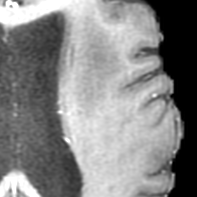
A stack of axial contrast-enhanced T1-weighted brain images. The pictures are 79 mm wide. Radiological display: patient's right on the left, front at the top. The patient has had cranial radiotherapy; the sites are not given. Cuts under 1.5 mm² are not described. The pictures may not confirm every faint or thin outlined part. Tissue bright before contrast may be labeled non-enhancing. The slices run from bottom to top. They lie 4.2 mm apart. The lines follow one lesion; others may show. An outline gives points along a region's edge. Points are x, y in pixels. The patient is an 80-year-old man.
Slice 1: the lesion has no outline here.
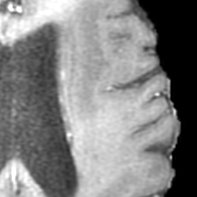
Slice 2: 15 mm long and up to 2 mm thick, faint, outline (167, 80) (171, 82) (171, 100) (176, 111) (175, 116) (170, 112) (170, 105) (167, 101).
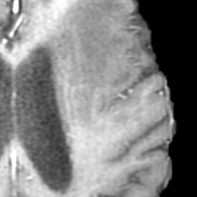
Slice 3: 15 mm long and up to 2 mm thick, faint, outline (167, 90) (168, 101) (171, 106) (172, 118) (174, 120) (174, 126) (173, 127) (170, 126) (170, 118) (167, 113).
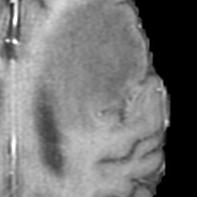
Slice 4: 16 mm long and up to 2 mm thick, faint, outline (162, 87) (167, 89) (167, 117) (170, 121) (170, 125) (167, 125) (167, 122) (165, 119) (165, 113) (163, 110) (163, 93) (161, 90).
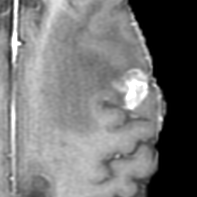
Slice 5: 47 mm from end to end in three parts, parts at outline (134, 67) (141, 67) (149, 76) (150, 94) (138, 108) (127, 110) (121, 106) (121, 95) (113, 88) (113, 80) (121, 79) and outline (131, 15) (134, 16) (134, 24) (136, 28) (139, 31) (139, 33) (142, 36) (144, 43) (146, 45) (146, 52) (148, 55) (148, 58) (151, 61) (152, 69) (150, 69) (149, 66) (146, 64) (146, 57) (144, 55) (144, 53) (142, 50) (142, 44) (139, 41) (139, 38) (137, 37) (134, 33) (134, 30) (132, 27) (132, 22) (130, 20) (130, 16) and outline (155, 86) (165, 103) (165, 114) (162, 118) (161, 129) (158, 129) (158, 97).
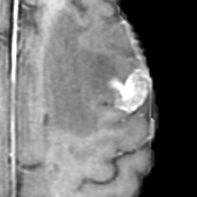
Slice 6: 46 mm long and up to 13 mm thick, outline (125, 26) (151, 76) (153, 85) (151, 116) (155, 121) (154, 137) (149, 132) (151, 122) (149, 95) (136, 111) (124, 113) (114, 106) (114, 92) (108, 85) (110, 78) (124, 80) (135, 69) (142, 68) (139, 59) (130, 47).
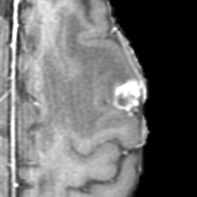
Slice 7: 45 mm from end to end in two parts, parts at outline (118, 35) (125, 40) (132, 59) (146, 82) (146, 98) (142, 98) (139, 106) (130, 112) (120, 111) (113, 106) (115, 85) (139, 78) (121, 48) and outline (143, 117) (146, 118) (146, 127) (148, 129) (146, 144) (142, 143) (142, 118).
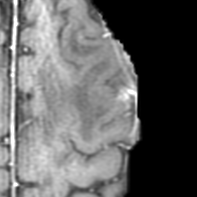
Slice 8: 41 mm from end to end in two parts, parts at outline (114, 43) (118, 47) (118, 50) (124, 63) (127, 66) (127, 71) (130, 73) (136, 83) (137, 88) (137, 114) (135, 115) (134, 114) (134, 98) (132, 96) (131, 97) (130, 101) (127, 104) (118, 102) (118, 94) (122, 90) (130, 89) (130, 81) (123, 72) (121, 63) (118, 60) (118, 55) (115, 52) (113, 47) and outline (138, 117) (139, 140) (136, 144) (132, 144) (130, 133) (134, 126) (134, 120).
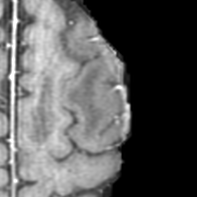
Slice 9: 42 mm from end to end in two parts, parts at outline (101, 40) (105, 42) (110, 50) (110, 53) (113, 56) (113, 61) (115, 63) (115, 69) (122, 74) (121, 84) (118, 83) (118, 81) (109, 70) (109, 64) (106, 59) (106, 54) (102, 47) and outline (123, 89) (127, 89) (128, 101) (130, 104) (130, 132) (127, 135) (126, 141) (121, 137) (125, 127) (125, 102) (122, 96).
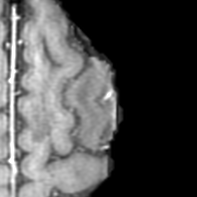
Slice 10: 28 mm from end to end in two parts, parts at outline (94, 60) (96, 63) (103, 69) (103, 71) (106, 73) (106, 76) (110, 82) (111, 88) (104, 83) (104, 81) (102, 79) (100, 74) (98, 73) (92, 66) (91, 61) and outline (114, 102) (115, 103) (115, 127) (111, 128) (111, 119) (113, 116) (111, 114) (110, 104).
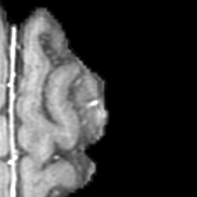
Slice 11: the lesion has no outline here.
- The images show a thin, surface-based enhancing metastasis over the left frontal region.
- It extends over 47 mm in the axial plane and 35 mm in height; volume 3.7 mL.